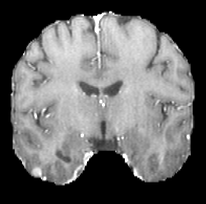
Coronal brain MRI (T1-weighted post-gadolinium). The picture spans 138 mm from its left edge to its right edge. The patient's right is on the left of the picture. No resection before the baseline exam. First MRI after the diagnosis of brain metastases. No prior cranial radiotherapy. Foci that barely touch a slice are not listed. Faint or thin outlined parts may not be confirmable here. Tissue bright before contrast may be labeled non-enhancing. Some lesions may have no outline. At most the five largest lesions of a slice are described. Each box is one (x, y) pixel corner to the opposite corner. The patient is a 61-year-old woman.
- This slice shows two metastases.
- There is an enhancing metastasis in the right temporal lobe, measuring 8 × 8 mm. Position: box (31, 166) to (42, 178).
- There is a lesion in the right frontal lobe, measuring 3 mm. It has a part labeled non-enhancing. Location in the picture: box (33, 65) to (37, 68).